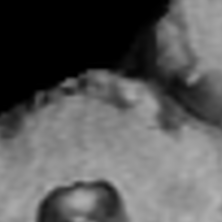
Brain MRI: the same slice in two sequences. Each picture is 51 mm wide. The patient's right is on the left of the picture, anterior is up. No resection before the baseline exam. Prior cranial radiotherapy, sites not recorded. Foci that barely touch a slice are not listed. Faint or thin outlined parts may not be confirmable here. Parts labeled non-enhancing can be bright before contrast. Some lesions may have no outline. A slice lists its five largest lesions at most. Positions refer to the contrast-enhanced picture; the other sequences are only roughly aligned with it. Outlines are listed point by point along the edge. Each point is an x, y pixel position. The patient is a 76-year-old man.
FLAIR image.
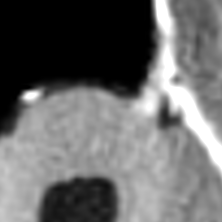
T1-weighted post-gadolinium image.
In the left posterior fossa there is an enhancing nodule, 7 × 6 mm. Position: outline (146, 87) (157, 89) (156, 117) (146, 117) (135, 109) (135, 101) (144, 96).